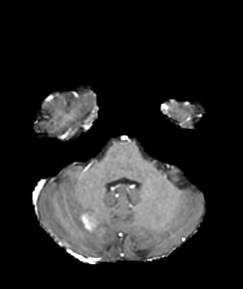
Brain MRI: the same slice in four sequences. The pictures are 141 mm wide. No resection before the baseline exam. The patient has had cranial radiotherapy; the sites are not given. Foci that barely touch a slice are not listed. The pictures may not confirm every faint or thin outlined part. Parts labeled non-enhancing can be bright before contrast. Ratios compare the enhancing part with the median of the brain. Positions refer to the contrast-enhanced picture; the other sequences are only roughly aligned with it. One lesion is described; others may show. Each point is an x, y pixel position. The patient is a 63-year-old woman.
Post-contrast T1-weighted image.
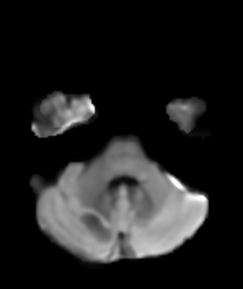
Diffusion-weighted image.
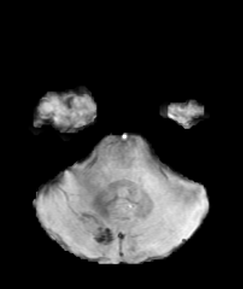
Susceptibility-weighted image.
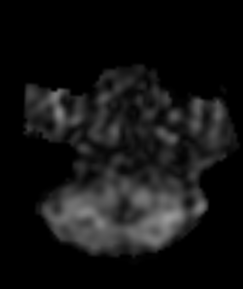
ASL perfusion image.
There is a metastatic lesion in the right cerebellar hemisphere, measuring 16 × 9 mm in three parts. In the picture: parts at (90, 222) and (98, 234) and (102, 230). The ASL signal of the enhancing part is about 0.8 times that of brain.